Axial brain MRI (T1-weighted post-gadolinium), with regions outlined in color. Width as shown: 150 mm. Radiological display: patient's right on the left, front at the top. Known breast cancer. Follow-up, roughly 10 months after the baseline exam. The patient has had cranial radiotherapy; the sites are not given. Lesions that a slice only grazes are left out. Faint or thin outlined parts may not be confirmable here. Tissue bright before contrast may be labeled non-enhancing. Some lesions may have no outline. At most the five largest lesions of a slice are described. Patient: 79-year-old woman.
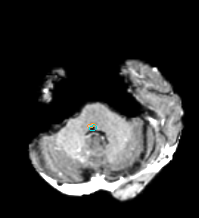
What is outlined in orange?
Enhancement along the surgical cavity, 6 × 2 mm, lies in the brainstem. It is faint on this slice.
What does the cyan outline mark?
A resection cavity of 5 × 4 mm lies in the brainstem.